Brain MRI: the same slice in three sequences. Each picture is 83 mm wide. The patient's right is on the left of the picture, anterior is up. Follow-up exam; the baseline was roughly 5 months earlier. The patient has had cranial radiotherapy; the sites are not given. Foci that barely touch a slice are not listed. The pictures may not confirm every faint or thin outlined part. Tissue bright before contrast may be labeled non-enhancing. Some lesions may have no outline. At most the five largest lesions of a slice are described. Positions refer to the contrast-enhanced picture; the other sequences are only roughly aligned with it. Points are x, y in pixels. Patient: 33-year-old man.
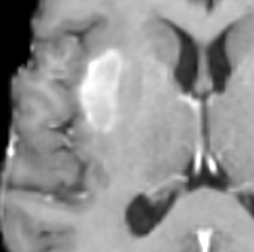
Post-contrast T1-weighted image.
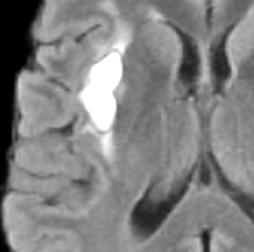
T2 FLAIR image.
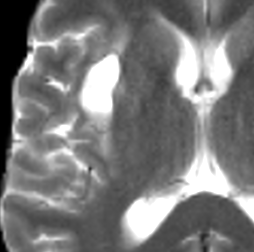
T2-weighted image.
In the right cerebral hemisphere there is a lesion, 29 × 15 mm. It has a part labeled non-enhancing. T2/FLAIR-bright signal of 20 × 14 mm, in keeping with edema, is outlined beside it. Location in the picture: (98, 94).